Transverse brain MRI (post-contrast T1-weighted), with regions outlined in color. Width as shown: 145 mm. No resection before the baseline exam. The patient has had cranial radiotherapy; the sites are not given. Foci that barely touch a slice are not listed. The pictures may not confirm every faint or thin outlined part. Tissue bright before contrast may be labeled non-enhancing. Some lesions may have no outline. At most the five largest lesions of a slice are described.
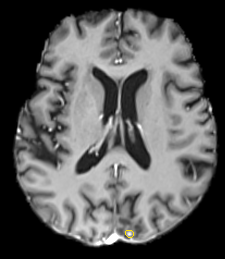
Yellow: tumor.
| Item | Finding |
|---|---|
| Lesion 1 | enhancing lesion in the left parieto-occipital region, 5 × 4 mm |